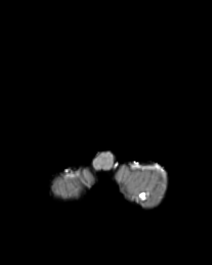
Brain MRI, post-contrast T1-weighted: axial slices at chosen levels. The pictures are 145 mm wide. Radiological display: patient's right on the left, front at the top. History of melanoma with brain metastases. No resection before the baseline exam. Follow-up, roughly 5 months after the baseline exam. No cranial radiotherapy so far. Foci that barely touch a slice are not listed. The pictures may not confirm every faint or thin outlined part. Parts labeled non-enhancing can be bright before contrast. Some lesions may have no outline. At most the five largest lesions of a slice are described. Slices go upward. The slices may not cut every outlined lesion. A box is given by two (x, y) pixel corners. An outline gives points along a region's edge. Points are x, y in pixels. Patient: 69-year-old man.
Slice 1: Lesion in the left cerebellar hemisphere, 11 × 8 mm, outline (148, 191) (150, 193) (146, 200) (146, 203) (139, 204) (136, 197) (141, 192).
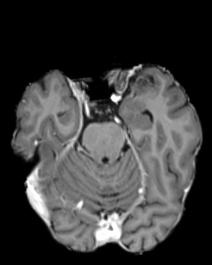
Slice 2: No metastasis recorded here.
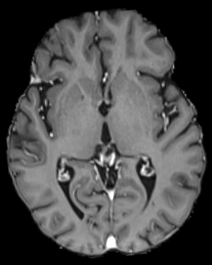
Slice 3: No metastasis is outlined at this level.
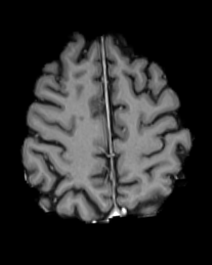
Slice 4: No metastasis recorded here.
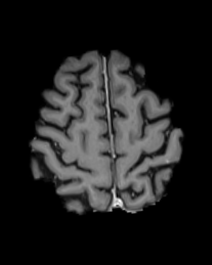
Slice 5: Lesion in the left parietal lobe, 2 mm, box (136, 203)-(139, 205); enhancing nodule in the left frontoparietal region, 4 mm, box (165, 160)-(170, 164).
- Three metastases are outlined on this exam, with a total volume of 0.31 mL.
- The largest by volume, 11 × 8 mm, is in the left cerebellar hemisphere.
- Supratentorial: two; infratentorial: one.